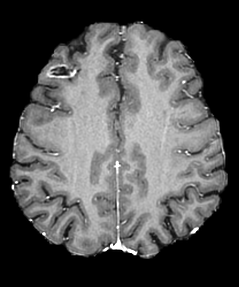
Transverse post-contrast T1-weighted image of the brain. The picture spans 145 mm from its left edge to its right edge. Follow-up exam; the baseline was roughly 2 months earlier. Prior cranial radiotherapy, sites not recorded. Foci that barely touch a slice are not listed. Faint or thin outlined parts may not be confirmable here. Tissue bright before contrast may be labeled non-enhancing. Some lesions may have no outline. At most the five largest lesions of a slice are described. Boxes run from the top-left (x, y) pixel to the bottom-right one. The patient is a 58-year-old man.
Findings: There is a surgical cavity in the right frontal lobe, 12 × 6 mm on this slice. Position: box (52, 67) to (71, 75). Enhancement along the surgical cavity, 19 mm long and up to 4 mm thick, lies in the right frontal lobe. In the picture: box (46, 63) to (77, 79). In the left frontoparietal region there is a faint lesion, 3 mm. In the picture: box (209, 138) to (213, 141).
Impression: Faint lesion in the left frontoparietal region.